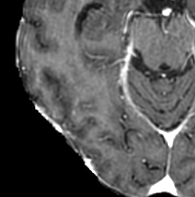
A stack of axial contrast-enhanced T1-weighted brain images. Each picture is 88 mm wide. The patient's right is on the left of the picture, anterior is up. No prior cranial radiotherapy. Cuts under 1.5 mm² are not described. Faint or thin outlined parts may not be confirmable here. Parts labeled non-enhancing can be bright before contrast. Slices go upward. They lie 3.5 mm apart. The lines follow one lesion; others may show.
Slice 1: the lesion has no outline here.
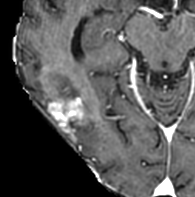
Slice 2: 18 × 11 mm in two parts.
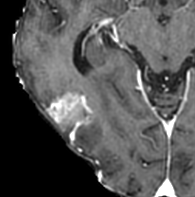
Slice 3: 28 × 22 mm in three parts.
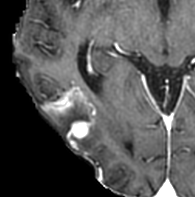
Slice 4: 28 × 21 mm in three parts.
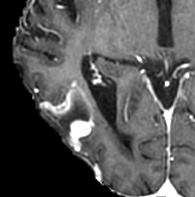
Slice 5: 34 × 21 mm in two parts.
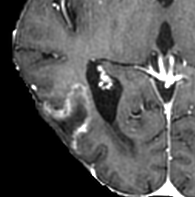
Slice 6: 28 × 16 mm in two parts.
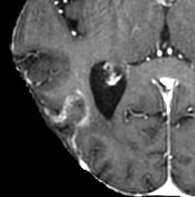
Slice 7: 27 × 16 mm in three parts.
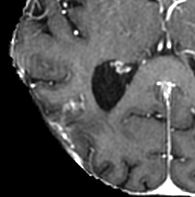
Slice 8: 22 × 13 mm in four parts.
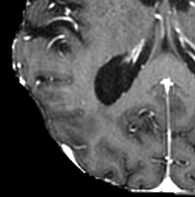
Slice 9: the lesion has no outline here.
There is enhancement along the surgical cavity in the right cerebral hemisphere. It extends over 34 mm in the axial plane and 26 mm in height; volume 2.3 mL.